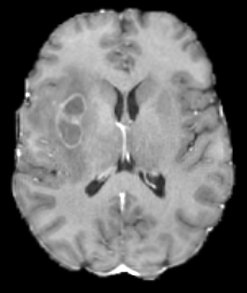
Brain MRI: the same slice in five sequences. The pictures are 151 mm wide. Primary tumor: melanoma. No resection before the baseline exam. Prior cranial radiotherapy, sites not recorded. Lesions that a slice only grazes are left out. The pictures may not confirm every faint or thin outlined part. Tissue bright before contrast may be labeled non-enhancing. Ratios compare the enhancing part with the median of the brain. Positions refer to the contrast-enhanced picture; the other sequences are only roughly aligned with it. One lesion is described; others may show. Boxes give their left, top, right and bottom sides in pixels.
Contrast-enhanced T1-weighted image.
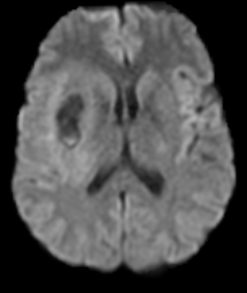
Diffusion-weighted image.
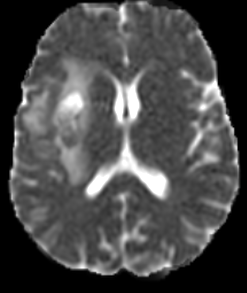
ADC map.
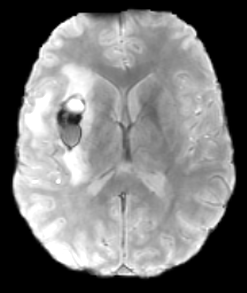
Susceptibility-weighted image.
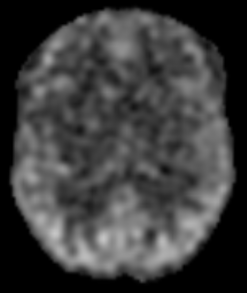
Arterial spin labeling perfusion image.
Findings: In the right cerebral hemisphere there is a lesion, 35 × 21 mm. Location in the picture: box left=55, top=93, right=86, bottom=149.